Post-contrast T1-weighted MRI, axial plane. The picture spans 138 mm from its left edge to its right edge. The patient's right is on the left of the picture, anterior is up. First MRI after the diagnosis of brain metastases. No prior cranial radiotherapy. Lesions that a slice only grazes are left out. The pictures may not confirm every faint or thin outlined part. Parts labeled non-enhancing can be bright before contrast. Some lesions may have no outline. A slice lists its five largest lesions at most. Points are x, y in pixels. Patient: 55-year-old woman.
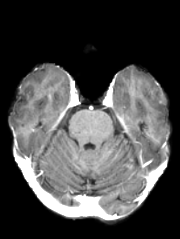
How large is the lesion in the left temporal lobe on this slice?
About 4 mm.
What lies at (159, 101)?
In the left temporal lobe there is an enhancing metastasis, 4 mm.
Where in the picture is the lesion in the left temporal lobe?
(159, 101).